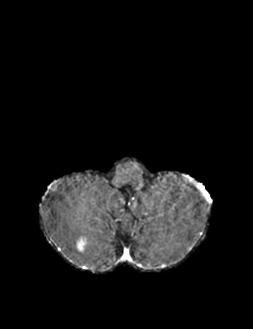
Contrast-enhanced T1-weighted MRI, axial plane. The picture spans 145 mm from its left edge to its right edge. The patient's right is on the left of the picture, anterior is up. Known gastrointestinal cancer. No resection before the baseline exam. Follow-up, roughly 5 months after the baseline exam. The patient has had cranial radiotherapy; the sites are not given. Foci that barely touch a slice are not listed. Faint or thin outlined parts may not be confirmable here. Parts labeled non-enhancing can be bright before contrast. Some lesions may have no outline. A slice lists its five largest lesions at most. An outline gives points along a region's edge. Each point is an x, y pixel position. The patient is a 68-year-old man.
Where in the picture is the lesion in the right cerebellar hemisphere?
Outline 82,235 87,237 88,245 81,254 75,248 75,241.
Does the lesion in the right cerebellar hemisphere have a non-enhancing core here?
No non-enhancing core is outlined in it.